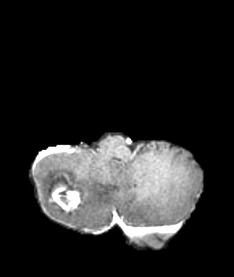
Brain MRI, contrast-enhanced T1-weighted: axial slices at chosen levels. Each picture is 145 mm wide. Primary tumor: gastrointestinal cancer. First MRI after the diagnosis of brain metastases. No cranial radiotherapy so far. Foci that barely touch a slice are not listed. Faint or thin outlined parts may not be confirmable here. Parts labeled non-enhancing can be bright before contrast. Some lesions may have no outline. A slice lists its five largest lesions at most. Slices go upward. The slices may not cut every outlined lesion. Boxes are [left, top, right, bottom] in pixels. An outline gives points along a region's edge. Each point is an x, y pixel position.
Slice 1: Enhancement along the surgical cavity in the right cerebellar hemisphere, 20 × 12 mm in two parts; surgical cavity in the right cerebellar hemisphere, 20 × 18 mm.
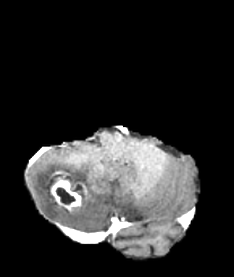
Slice 2: Enhancing tissue at the cavity margin in the right cerebellar hemisphere, 26 × 12 mm in three parts; enhancement along the surgical cavity in the right cerebellar hemisphere, 3 mm; surgical cavity in the right cerebellar hemisphere, 22 × 21 mm.
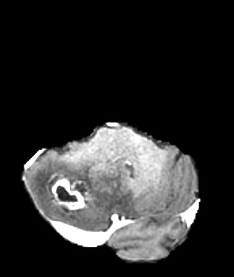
Slice 3: Enhancement along the surgical cavity in the right cerebellar hemisphere, 30 × 11 mm in three parts; surgical cavity in the right cerebellar hemisphere, 27 × 21 mm.
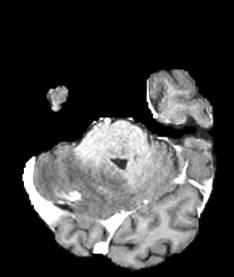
Slice 4: Enhancing tissue at the cavity margin near the tentorium on the right, 13 × 6 mm in two parts; surgical cavity in the right cerebellar hemisphere, 23 × 13 mm.
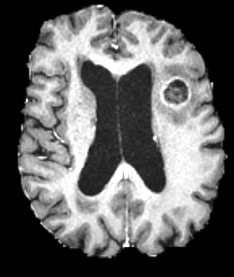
Slice 5: Largely non-enhancing metastasis in the left frontal lobe, 22 × 20 mm.
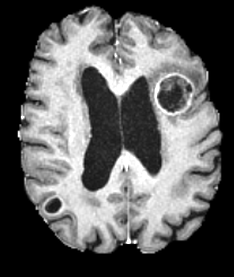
Slice 6: Ring-enhancing lesion in the right parietal lobe, 15 × 14 mm; ring-enhancing lesion in the left frontal lobe, 28 × 26 mm.
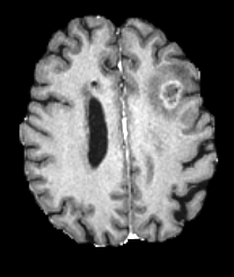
Slice 7: Ring-enhancing lesion in the left frontal lobe, 21 × 17 mm.
Findings: Two metastases are outlined on this exam, with a total volume of 9.8 mL. The largest by volume, 28 × 26 mm, is in the left frontal lobe. Surgical cavity in the right cerebellar hemisphere, 27 × 22 mm, with 1.6 mL of enhancing tissue at its margin.
Impression: Multiple brain metastases.